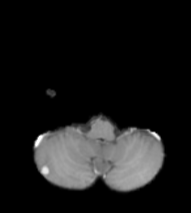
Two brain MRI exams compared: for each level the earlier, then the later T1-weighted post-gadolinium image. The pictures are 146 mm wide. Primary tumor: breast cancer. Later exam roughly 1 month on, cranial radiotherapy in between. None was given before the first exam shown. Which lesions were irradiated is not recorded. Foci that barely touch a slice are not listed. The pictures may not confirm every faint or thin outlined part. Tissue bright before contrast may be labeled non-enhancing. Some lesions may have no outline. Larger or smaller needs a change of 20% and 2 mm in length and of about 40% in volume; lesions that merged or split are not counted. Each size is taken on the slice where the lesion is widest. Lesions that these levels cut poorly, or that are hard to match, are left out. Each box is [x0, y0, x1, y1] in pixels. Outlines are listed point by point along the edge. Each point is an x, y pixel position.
Level 1, earlier: lesion in the right cerebellar hemisphere, 8 mm, outline 44,166 48,167 50,170 48,176 43,176 42,174 42,167.
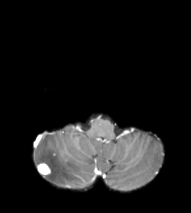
Level 1, later: the lesion in the right cerebellar hemisphere has a volume of 0.52 mL, previously 0.20 mL, outline 40,163 46,163 50,167 50,174 49,175 42,175 39,172 37,167; the lesion in the right cerebellar hemisphere has newly appeared (3 mm), box [53, 154, 56, 157]; the lesion in the right cerebellar hemisphere is new, measuring 2 mm, box [65, 159, 68, 161].
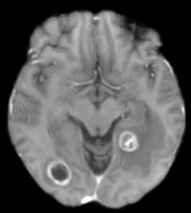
Level 2, earlier: lesion in the right temporo-occipital region, 23 mm, outline 52,161 64,161 71,168 72,178 68,186 62,187 55,185 47,177 47,167 49,165 49,162; lesion near the tentorium on the left, 18 mm, outline 123,131 132,131 137,135 140,148 135,152 125,152 119,147 119,137.
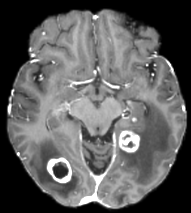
Level 2, later: the lesion in the right temporo-occipital region has a volume of 3.7 mL, previously 4.0 mL, outline 59,157 65,157 71,165 71,179 64,184 53,179 47,169 50,159; the lesion near the tentorium on the left measures 20 mm against 18 mm before (volume 2.8 to 2.7 mL), outline 123,130 133,130 141,136 136,152 126,152 119,147 119,136; the lesion in the left temporal lobe was not there before and measures 5 mm, box [132, 117, 138, 122]; the lesion in the right frontal lobe was not there before and measures 4 mm, box [42, 30, 46, 36].
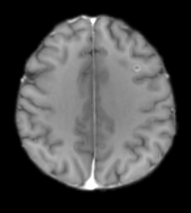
Level 3, earlier: lesion in the left frontal lobe, 7 mm, faint, outline 135,64 138,64 139,66 141,66 141,71 140,72 134,72 133,71 133,69 132,68.
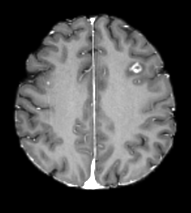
Level 3, later: the lesion in the left frontal lobe has grown from 7 to 12 mm (volume 0.17 to 0.45 mL), outline 136,61 143,66 141,73 130,70.
Findings: Among the lesions described: one larger and four new.